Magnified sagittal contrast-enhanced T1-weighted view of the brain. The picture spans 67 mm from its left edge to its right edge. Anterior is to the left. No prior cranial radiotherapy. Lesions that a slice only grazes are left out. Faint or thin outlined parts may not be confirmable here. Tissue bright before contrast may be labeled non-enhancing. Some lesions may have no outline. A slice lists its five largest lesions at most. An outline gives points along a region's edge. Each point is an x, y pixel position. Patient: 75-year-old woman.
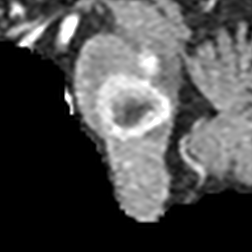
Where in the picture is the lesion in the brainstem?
Outline 142,48 160,60 153,81 173,100 174,117 141,139 108,139 95,119 93,91 110,72 138,74.
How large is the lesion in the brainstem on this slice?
About 26 × 22 mm.
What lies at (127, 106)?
An enhancing mass, 26 × 22 mm, lies in the brainstem. A non-enhancing core lies within it.